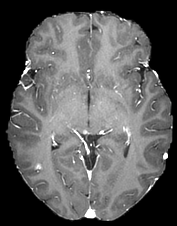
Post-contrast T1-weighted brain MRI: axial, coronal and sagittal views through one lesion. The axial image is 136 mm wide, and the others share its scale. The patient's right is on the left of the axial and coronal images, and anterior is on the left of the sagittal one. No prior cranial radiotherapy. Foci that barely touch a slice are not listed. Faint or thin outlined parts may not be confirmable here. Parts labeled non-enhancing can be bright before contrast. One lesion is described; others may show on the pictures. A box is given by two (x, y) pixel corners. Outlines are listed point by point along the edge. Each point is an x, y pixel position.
Axial: 5 mm, box (82, 129)-(88, 135).
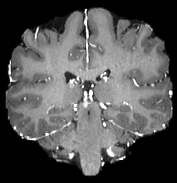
Coronal: 5 × 4 mm, outline (83, 102) (86, 102) (88, 104) (87, 108) (84, 108) (82, 106).
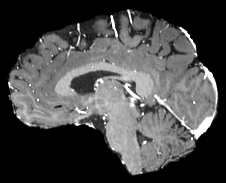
Sagittal: 5 mm, box (129, 102)-(135, 108).
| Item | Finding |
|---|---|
| Lesion | enhancing metastasis in the brainstem |
| Size | 5 mm axial, 5 mm high, 0.04 mL |